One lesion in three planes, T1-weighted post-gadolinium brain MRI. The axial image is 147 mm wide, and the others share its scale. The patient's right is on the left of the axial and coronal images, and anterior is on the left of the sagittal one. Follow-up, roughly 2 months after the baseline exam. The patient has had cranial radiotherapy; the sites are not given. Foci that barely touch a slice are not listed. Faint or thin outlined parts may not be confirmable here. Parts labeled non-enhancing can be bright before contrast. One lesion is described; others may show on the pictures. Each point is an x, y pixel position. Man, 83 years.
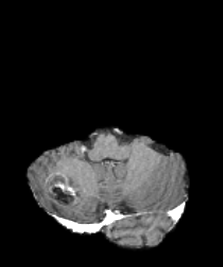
Axial: 23 mm long and up to 4 mm thick, (47, 181).
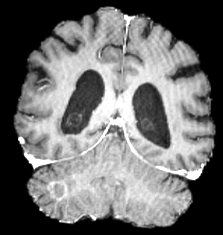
Coronal: 15 mm long and up to 4 mm thick, (51, 184).
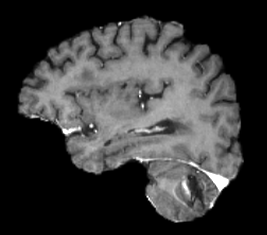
Sagittal: 19 × 12 mm in two parts, parts at (175, 184) and (185, 182).
- There is enhancement along the surgical cavity in the right cerebellar hemisphere.
- It extends over 23 mm in the axial plane and 20 mm in height; volume 0.86 mL.